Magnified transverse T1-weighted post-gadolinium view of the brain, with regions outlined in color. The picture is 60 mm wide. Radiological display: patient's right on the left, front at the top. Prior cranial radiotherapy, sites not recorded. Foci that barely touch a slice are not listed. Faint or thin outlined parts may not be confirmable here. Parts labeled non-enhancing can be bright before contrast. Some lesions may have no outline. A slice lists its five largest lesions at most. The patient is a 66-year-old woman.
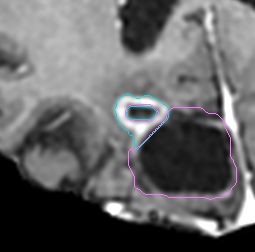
Cyan: tumor; magenta: surgical cavity.
{"cavity": "in the right parieto-occipital region, 26 × 23 mm", "lesion 1": "enhancing tissue at the cavity margin in the right parieto-occipital region, 13 mm long and up to 5 mm thick"}